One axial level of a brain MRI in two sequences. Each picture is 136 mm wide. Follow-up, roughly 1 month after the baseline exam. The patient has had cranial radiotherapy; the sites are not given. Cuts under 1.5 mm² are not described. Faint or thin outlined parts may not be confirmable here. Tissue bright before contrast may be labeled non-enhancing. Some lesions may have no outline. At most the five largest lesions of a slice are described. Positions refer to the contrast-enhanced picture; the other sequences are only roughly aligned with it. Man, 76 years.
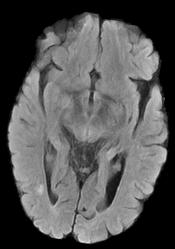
FLAIR image.
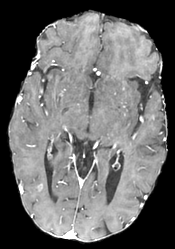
Contrast-enhanced T1-weighted image.
An enhancing nodule in the right temporo-occipital region measures 8 × 6 mm. T2/FLAIR-bright signal of 6 × 5 mm, in keeping with edema, is outlined beside it.